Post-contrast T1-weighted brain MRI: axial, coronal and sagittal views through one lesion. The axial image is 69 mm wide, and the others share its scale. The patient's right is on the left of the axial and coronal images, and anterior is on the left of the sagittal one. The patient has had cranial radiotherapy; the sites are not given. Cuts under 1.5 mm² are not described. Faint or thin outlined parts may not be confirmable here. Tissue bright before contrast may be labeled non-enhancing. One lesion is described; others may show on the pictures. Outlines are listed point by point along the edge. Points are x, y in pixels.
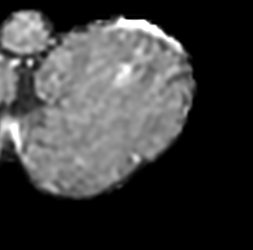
Axial: 8 × 5 mm, outline 123,63 132,66 131,82 124,87 114,87 112,81.
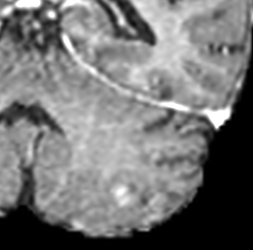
Coronal: 7 × 5 mm, outline 120,184 128,188 131,197 130,205 124,208 118,207 112,195 113,187.
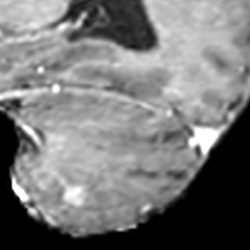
Sagittal: 10 × 7 mm in two parts, parts at outline 62,177 66,178 66,184 65,185 61,184 61,178 and outline 78,184 87,186 87,204 83,208 69,205 64,197 67,187.
The images show an enhancing lesion in the left cerebellar hemisphere. Overall size: 8 × 5 mm axially, 9 mm craniocaudally; volume 0.14 mL.